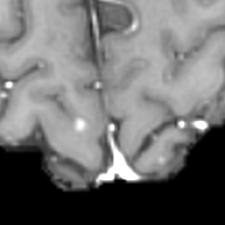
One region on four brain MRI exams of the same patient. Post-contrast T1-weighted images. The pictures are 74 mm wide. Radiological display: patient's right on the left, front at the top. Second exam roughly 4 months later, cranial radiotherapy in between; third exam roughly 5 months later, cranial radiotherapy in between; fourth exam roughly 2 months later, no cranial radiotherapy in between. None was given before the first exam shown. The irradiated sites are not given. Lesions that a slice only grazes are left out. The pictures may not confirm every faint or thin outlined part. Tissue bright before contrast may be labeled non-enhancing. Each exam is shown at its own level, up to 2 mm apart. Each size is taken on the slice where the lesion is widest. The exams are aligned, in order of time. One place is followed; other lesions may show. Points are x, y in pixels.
First exam: 4 mm, 0.01 mL, (161, 158).
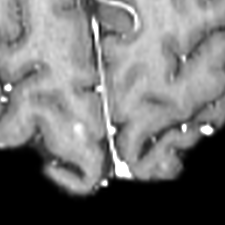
Second exam: 4 mm, 0.02 mL, (164, 164).
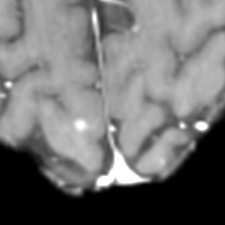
Third exam: 3 mm, 0.005 mL, (161, 158).
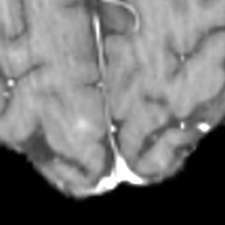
Fourth exam: 3 mm, 0.005 mL, (163, 160).
The images follow a lesion in the left frontoparietal region. On the second exam, it measures 4 mm, previously 4 mm (volume 0.01 to 0.02 mL). On the third exam, it measures 3 mm against 4 mm before (volume 0.02 to 0.005 mL). On the fourth exam, it measures 3 mm against 3 mm before (volume 0.005 to 0.005 mL).